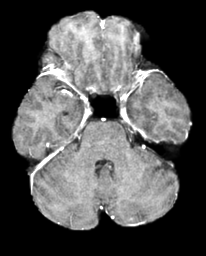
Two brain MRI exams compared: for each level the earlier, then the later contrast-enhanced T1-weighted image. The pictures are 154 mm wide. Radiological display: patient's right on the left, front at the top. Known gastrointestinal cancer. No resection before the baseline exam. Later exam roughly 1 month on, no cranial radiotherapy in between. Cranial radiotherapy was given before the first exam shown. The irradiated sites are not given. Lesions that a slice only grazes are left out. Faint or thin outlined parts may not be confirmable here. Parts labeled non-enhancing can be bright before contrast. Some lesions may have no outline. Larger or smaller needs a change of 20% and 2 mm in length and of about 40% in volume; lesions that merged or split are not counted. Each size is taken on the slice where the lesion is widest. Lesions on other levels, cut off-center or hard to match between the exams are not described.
Level 1, earlier: lesion in the left cerebellar hemisphere, 4 mm.
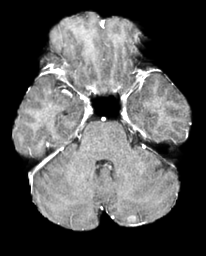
Level 1, later: the lesion in the left cerebellar hemisphere is larger: 8 mm, previously 4 mm (volume 0.02 to 0.18 mL).
- Among the lesions described: one larger.